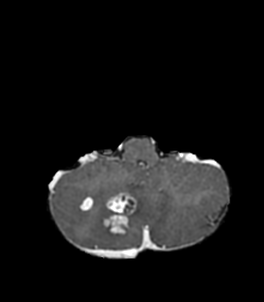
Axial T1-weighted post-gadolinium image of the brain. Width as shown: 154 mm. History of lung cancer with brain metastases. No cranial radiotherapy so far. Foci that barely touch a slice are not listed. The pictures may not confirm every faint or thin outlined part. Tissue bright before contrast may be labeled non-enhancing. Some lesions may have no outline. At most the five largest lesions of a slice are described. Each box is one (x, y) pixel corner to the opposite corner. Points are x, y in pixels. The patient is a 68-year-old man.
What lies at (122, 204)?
An enhancing metastasis, 26 × 18 mm, lies in the medial cerebellum, mostly on the right. It is partly non-enhancing.
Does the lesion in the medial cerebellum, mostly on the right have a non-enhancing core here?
Yes, a non-enhancing core is outlined in it.
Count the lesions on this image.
Two: 11 × 8 mm in the right cerebellar hemisphere and 26 × 18 mm in the medial cerebellum, mostly on the right.